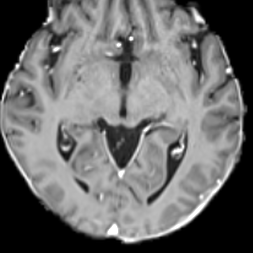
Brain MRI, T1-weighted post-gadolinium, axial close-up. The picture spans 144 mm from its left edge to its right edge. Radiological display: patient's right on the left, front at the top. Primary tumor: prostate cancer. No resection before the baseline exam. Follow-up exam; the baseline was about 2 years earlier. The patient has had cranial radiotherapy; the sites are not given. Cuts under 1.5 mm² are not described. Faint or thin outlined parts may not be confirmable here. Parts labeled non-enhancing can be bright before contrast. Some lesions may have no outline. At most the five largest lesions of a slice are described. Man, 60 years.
- A sheet-like enhancing lesion, 69 mm long and up to 3 mm thick in the part shown, lies over the right cerebral hemisphere.
- A plaque-like enhancing deposit, 105 mm long and up to 7 mm thick, lies over the left cerebral hemisphere.